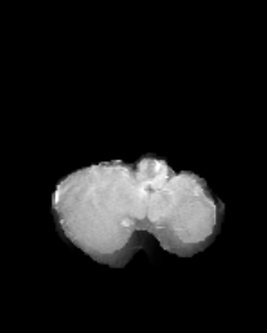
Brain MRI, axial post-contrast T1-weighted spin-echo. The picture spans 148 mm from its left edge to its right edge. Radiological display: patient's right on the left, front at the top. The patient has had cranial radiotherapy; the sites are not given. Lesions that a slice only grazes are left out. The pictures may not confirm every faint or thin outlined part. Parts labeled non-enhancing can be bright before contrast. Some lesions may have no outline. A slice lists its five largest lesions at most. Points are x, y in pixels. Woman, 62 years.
- A faint lesion, 10 × 6 mm, lies in the right medial cerebellum. Location in the picture: (126, 222).